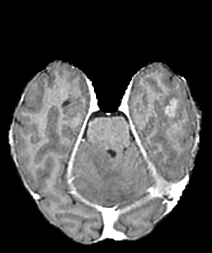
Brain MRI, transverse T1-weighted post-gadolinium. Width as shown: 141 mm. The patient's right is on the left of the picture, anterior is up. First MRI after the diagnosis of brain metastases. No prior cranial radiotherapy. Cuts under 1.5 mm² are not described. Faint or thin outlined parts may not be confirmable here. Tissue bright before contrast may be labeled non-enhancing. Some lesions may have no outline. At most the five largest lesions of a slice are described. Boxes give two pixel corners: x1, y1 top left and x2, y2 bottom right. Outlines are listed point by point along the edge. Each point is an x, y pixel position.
{"lesion 1": "lesion in the right cerebellar hemisphere, 2 mm, faint; box x1=83 y1=185 x2=86 y2=187", "lesion 2": "metastasis in the left temporal lobe, 14 × 9 mm; outline 172,98 179,99 180,104 174,117 169,117 165,114 165,107"}